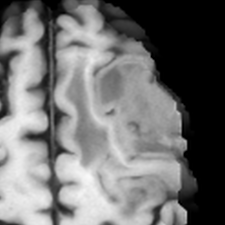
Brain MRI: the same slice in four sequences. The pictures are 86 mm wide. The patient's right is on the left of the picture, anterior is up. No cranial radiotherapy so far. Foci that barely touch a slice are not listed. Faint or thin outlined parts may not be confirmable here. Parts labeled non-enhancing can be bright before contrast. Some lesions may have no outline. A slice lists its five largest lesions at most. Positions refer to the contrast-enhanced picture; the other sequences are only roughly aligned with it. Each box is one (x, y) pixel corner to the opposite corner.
Pre-contrast T1-weighted image.
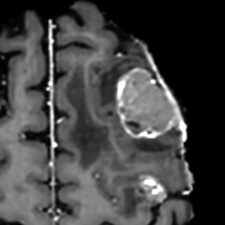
T1-weighted post-gadolinium image.
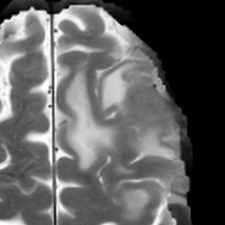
T2-weighted image.
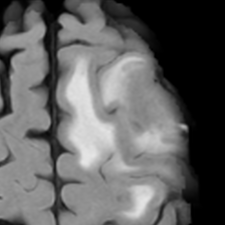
T2 FLAIR image.
There is a metastasis in the left frontal lobe, measuring 60 × 24 mm in two parts. It is partly non-enhancing. T2/FLAIR-bright signal of 52 × 49 mm, in keeping with edema, is outlined beside it. In the picture: parts at box (116, 42) to (187, 154) and box (185, 162) to (194, 189). There is an enhancing lesion in the left frontoparietal region, measuring 13 × 11 mm. The bright T2/FLAIR signal around it joins that of the neighboring lesion. In the picture: box (134, 174) to (167, 202).